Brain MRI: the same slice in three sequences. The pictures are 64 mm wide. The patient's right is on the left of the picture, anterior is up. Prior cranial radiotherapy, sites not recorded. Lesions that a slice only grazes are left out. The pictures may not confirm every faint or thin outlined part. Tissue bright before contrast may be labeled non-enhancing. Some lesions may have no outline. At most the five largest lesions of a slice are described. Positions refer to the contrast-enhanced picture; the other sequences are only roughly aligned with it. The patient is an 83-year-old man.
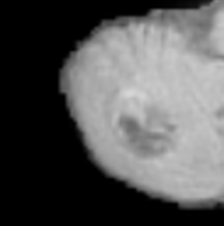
Unenhanced T1-weighted image.
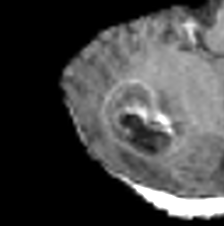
T1-weighted post-gadolinium image.
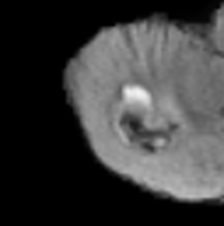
FLAIR image.
There is a surgical cavity in the right cerebellar hemisphere, 22 × 17 mm on this slice. T2/FLAIR-bright signal of 13 × 7 mm, edema or treatment change, borders it. Enhancing tissue at the cavity margin, 23 × 14 mm in two parts, lies in the right cerebellar hemisphere. The same patch of bright signal touches it.